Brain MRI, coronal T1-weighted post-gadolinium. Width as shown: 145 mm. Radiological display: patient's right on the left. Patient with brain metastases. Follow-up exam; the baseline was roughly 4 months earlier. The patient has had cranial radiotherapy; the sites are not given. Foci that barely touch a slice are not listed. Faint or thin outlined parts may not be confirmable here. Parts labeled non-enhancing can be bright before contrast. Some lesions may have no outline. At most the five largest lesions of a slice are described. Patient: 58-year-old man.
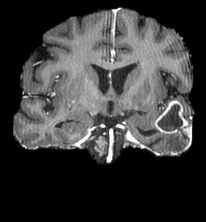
- A resection cavity of 9 × 8 mm lies in the left temporal lobe.
- Enhancement along the surgical cavity in the left temporal lobe measures 26 × 22 mm. It enhances as a rim around a non-enhancing center.